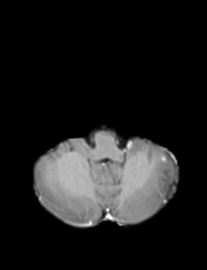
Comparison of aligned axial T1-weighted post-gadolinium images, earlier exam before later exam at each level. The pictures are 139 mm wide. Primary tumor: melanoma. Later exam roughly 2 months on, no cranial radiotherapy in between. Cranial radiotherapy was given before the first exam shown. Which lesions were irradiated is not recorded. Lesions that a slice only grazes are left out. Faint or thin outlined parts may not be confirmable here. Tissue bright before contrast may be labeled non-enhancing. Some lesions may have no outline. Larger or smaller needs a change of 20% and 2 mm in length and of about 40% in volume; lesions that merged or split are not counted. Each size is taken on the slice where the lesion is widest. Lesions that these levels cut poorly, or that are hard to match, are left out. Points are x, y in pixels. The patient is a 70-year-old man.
Level 1, earlier: lesion in the left cerebellar hemisphere, 4 mm, (163, 158).
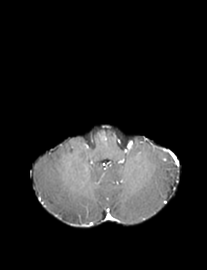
Level 1, later: the lesion in the left cerebellar hemisphere measures 4 mm, previously 4 mm (volume 0.03 to 0.02 mL), (164, 159).
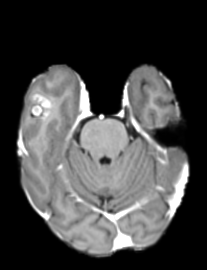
Level 2, earlier: lesion in the right temporal lobe, 27 mm, (40, 109).
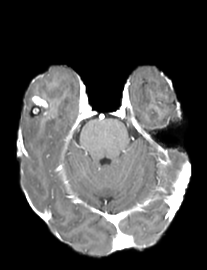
Level 2, later: the lesion in the right temporal lobe has shrunk from 27 to 21 mm, (36, 100).
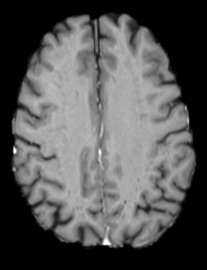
Level 3, earlier: lesion near the midline, 3 mm, faint, (94, 129).
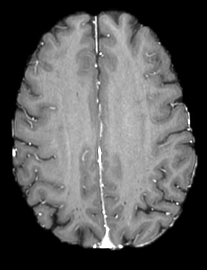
Level 3, later: the lesion near the midline is no longer outlined (previously 3 mm).
Among the lesions described: one smaller and one no longer outlined.